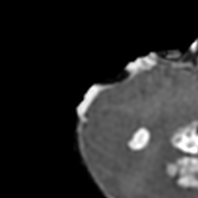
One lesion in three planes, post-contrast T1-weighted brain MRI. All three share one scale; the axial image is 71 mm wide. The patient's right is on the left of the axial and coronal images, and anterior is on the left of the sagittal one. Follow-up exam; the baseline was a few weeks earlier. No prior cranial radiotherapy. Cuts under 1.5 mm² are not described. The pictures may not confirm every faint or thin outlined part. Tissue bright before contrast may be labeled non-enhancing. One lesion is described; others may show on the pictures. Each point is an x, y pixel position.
Axial: 11 × 8 mm, (142, 138).
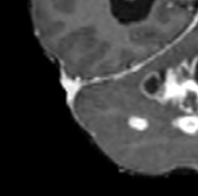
Coronal: 8 × 7 mm, (136, 123).
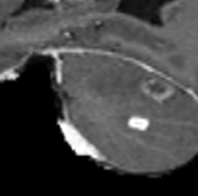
Sagittal: 9 × 6 mm, (137, 123).
{"lesion": "enhancing nodule in the right cerebellar hemisphere", "size": "11 × 8 mm axial, 5 mm high, 0.22 mL"}